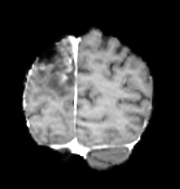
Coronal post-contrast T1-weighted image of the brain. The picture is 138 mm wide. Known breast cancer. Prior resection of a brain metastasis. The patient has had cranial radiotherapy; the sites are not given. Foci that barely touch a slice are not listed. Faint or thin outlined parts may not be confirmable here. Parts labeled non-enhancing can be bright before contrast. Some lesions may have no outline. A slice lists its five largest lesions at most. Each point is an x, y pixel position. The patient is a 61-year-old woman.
{"cavity": "in the right parieto-occipital region, 37 × 19 mm; (62, 90)", "lesion 1": "enhancing tissue at the cavity margin in the right parieto-occipital region, 23 × 19 mm in three parts; parts at (48, 67) and (47, 72) and (65, 61)"}